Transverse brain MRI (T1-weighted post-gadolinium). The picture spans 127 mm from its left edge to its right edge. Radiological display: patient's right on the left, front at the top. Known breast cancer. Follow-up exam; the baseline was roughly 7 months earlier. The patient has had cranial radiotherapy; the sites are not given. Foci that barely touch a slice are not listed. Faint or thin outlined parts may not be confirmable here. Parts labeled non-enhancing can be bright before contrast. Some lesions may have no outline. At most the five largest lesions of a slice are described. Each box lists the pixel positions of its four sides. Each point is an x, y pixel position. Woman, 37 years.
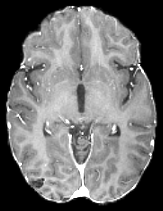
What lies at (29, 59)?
In the right frontal lobe there is a metastasis, 4 mm.
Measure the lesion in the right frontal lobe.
About 4 mm.
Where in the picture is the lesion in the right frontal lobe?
Box left=28, top=58, right=32, bottom=61.